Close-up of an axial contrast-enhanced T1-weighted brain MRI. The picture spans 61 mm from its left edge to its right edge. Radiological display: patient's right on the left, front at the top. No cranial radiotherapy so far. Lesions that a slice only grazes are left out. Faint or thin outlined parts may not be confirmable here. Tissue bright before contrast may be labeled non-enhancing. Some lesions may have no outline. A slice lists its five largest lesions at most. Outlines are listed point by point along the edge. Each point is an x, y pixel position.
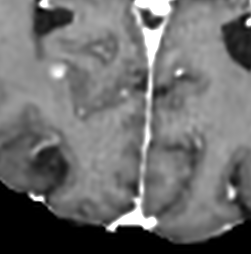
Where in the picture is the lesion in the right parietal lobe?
Outline 53,61 66,63 64,81 52,81 47,76.
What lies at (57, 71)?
An enhancing lesion in the right parietal lobe measures 5 × 5 mm.